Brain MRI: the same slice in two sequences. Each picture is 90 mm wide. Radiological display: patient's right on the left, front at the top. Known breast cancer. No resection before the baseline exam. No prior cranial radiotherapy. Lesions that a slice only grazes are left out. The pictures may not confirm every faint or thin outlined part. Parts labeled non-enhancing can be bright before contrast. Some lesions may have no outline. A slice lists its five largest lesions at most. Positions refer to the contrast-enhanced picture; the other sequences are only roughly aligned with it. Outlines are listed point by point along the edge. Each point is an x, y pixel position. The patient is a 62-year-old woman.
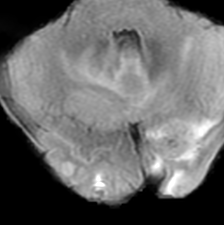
FLAIR image.
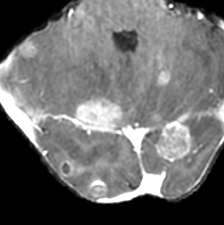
Contrast-enhanced T1-weighted image.
{"lesion 1": "metastasis in the right posterior fossa, 8 × 8 mm; outline 27,39 38,45 38,53 34,59 25,59 19,53 19,45", "lesion 2": "centrally non-enhancing metastasis near the tentorium on the right, 10 × 5 mm in two parts, rim-enhancing, no edema outlined; parts at outline 64,163 70,163 73,166 73,172 67,176 62,175 60,169 and outline 78,167 85,167 85,170 81,173 77,173 76,170", "lesion 3": "enhancing metastasis in the right cerebellar hemisphere, 23 × 14 mm, edema 69 × 67 mm; outline 89,96 117,102 131,114 115,130 84,128 74,120 73,108", "lesion 4": "metastasis in the right occipital lobe, 7 × 6 mm, with a part labeled non-enhancing; outline 96,176 106,181 106,189 101,193 94,193 90,187", "lesion 5": "metastasis near the tentorium on the left, 24 × 17 mm, shared edema; outline 153,113 162,115 163,123 184,120 192,134 193,147 196,153 173,163 162,158 156,150 162,131 160,126 153,123 151,119"}